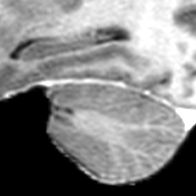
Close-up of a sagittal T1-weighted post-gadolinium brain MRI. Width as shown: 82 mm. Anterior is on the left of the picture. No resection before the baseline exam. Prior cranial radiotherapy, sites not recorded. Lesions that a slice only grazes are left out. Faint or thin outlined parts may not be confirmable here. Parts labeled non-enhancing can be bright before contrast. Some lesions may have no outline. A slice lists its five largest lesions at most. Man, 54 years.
There is an enhancing lesion near the tentorium on the right, measuring 34 × 4 mm.